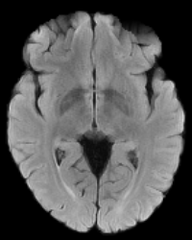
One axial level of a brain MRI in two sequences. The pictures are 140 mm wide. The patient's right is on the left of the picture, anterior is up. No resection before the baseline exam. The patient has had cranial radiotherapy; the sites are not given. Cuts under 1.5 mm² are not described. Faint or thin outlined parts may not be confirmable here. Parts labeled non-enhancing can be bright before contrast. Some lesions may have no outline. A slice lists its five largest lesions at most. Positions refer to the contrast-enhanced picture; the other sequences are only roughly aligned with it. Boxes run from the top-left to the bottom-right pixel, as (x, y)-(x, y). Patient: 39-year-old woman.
T2 FLAIR image.
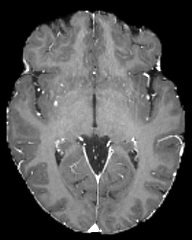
Contrast-enhanced T1-weighted image.
- In the right deep gray matter there is an enhancing lesion, 5 × 4 mm. There is no edema around it at this level. Location in the picture: box (53, 100)-(58, 107).